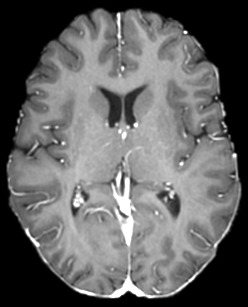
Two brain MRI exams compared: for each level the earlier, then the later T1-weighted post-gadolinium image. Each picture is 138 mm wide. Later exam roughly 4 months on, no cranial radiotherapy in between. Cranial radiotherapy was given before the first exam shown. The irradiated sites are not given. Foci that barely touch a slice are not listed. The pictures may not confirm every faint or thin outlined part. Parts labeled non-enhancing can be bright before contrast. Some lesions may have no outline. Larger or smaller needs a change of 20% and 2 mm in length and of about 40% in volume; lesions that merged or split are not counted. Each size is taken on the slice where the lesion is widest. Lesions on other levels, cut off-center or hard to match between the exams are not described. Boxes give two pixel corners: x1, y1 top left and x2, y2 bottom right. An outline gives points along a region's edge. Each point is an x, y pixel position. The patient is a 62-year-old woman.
Level 1, earlier: lesion in the right occipital lobe, 3 mm, faint, box x1=58 y1=245 x2=62 y2=248.
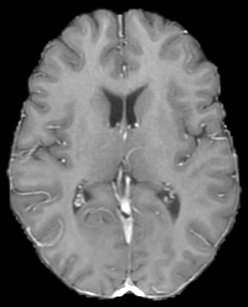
Level 1, later: the lesion in the right occipital lobe is no longer outlined (previously 3 mm).
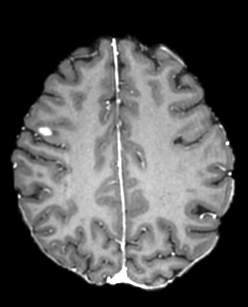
Level 2, earlier: lesion in the right frontal lobe, 9 mm, outline 39,126 49,126 52,130 52,135 42,136 37,132.
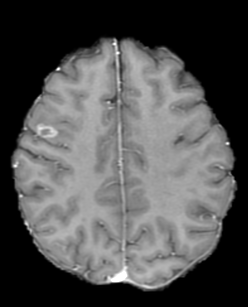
Level 2, later: the lesion in the right frontal lobe is larger: 13 mm, previously 9 mm, outline 40,123 55,127 59,132 57,137 48,140 40,137 36,133 36,127.
{"changes": "one larger, one no longer outlined"}